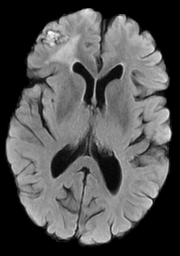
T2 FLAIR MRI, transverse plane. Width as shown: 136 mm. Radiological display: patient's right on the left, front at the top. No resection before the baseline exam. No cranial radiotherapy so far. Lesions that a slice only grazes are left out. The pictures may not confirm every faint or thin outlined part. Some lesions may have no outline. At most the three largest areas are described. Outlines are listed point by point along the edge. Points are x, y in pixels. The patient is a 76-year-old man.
A lesion of 24 × 22 mm in the right frontal lobe has surrounding bright signal, in keeping with edema, over 29 × 25 mm. Extent of the bright signal: outline 67,30 75,33 78,33 81,36 77,45 75,54 75,56 79,61 76,62 72,67 65,63 61,63 58,61 51,61 49,59 49,54 48,52 50,51 53,54 58,53 61,50 63,45 69,41 70,42 72,39 70,37 69,40 66,37. A further patch of bright signal, 8 × 7 mm, borders the same lesion. Extent of the bright signal: outline 60,19 66,20 66,28 59,26 59,20. A further patch of bright signal, 8 × 4 mm, borders the same lesion. Extent of the bright signal: outline 52,23 57,23 58,26 54,29 48,29 48,26.